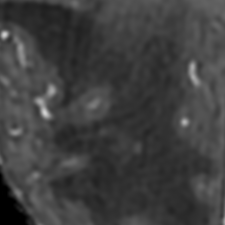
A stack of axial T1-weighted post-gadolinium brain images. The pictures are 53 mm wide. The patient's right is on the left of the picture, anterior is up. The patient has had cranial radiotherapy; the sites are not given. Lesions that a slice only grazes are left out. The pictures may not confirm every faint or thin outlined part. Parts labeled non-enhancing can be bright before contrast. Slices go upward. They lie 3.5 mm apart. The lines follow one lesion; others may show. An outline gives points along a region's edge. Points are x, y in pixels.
Slice 1: the lesion has no outline here.
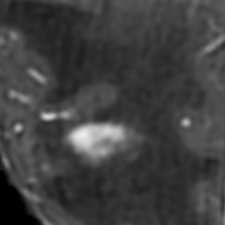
Slice 2: 17 × 10 mm, outline (86, 119) (119, 119) (139, 140) (104, 163) (86, 163) (64, 141) (70, 127).
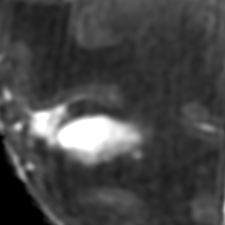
Slice 3: 30 × 14 mm, outline (70, 101) (76, 111) (106, 111) (136, 120) (147, 133) (144, 155) (120, 156) (90, 168) (29, 135) (26, 112).
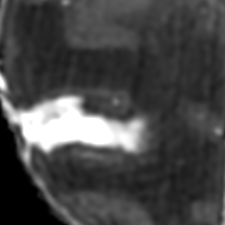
Slice 4: 30 × 16 mm, outline (68, 90) (80, 92) (96, 111) (111, 111) (112, 103) (122, 100) (124, 113) (147, 119) (147, 146) (137, 156) (83, 147) (42, 156) (26, 141) (23, 115) (35, 103).
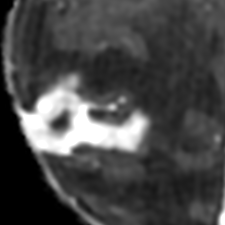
Slice 5: 30 × 20 mm, outline (65, 73) (78, 73) (96, 102) (126, 96) (153, 119) (138, 155) (82, 147) (51, 156) (34, 145) (25, 123) (34, 99).
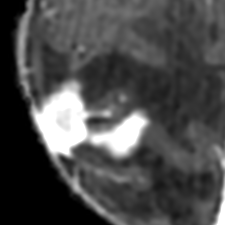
Slice 6: 28 × 18 mm, outline (65, 79) (78, 79) (85, 86) (86, 101) (96, 108) (123, 96) (131, 108) (153, 119) (131, 156) (116, 159) (90, 147) (62, 153) (49, 145) (40, 133) (37, 108) (55, 83).
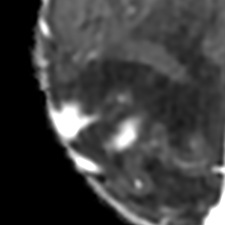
Slice 7: 21 × 14 mm in two parts, parts at outline (70, 99) (84, 103) (90, 111) (99, 112) (99, 123) (78, 135) (68, 135) (55, 122) (55, 113) (63, 102) and outline (125, 117) (136, 117) (141, 121) (138, 140) (125, 153) (110, 153) (103, 147) (103, 135).
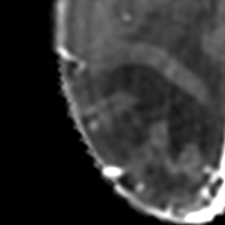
Slice 8: the lesion has no outline here.
- The images show an enhancing mass in the right parietal lobe.
- Overall size: 30 × 20 mm axially, 22 mm craniocaudally; volume 5.3 mL.